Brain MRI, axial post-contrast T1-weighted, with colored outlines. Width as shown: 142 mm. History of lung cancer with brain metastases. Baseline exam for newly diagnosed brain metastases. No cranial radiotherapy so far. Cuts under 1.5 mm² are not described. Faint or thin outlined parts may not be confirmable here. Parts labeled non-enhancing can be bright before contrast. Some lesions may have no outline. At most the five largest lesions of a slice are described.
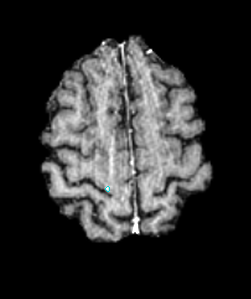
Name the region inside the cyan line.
An enhancing lesion in the right frontoparietal region measures 2 mm.